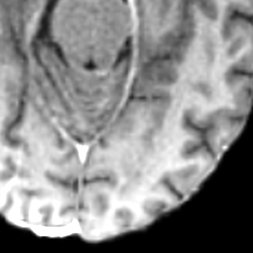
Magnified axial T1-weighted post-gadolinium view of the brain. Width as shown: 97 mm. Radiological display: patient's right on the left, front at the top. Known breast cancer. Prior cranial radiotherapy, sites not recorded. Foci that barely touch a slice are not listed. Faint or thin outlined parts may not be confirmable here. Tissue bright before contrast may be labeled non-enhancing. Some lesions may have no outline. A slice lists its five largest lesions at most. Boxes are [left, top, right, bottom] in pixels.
Findings: In the cerebellum near the midline there is a lesion, 8 × 4 mm. It barely stands out from the surrounding brain here. Location in the picture: box [73, 111, 86, 130]. There is a metastasis in the left cerebellar hemisphere, measuring 5 mm. In the picture: box [97, 98, 108, 108]. An enhancing lesion, 4 mm, lies in the posterior fossa, near the midline. Position: box [97, 69, 108, 75].
Impression: Multiple brain metastases.